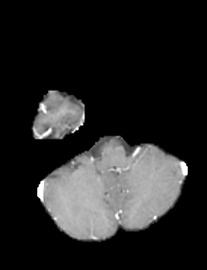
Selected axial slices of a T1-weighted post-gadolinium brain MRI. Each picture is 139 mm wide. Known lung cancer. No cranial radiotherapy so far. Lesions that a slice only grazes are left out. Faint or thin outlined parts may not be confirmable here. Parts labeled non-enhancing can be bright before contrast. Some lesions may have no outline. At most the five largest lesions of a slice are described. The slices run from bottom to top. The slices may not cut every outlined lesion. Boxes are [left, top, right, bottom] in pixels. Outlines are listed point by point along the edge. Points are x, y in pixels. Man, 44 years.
Slice 1: No metastasis is outlined at this level.
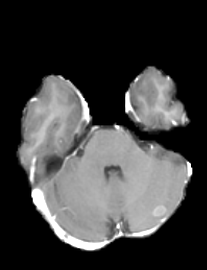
Slice 2: Poorly enhancing lesion in the left cerebellar hemisphere, 11 × 8 mm, (160, 210).
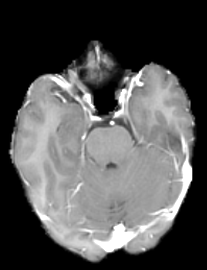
Slice 3: No metastasis is outlined at this level.
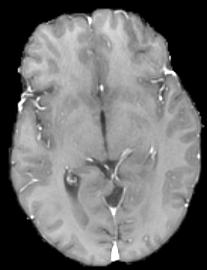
Slice 4: No metastasis is outlined at this level.
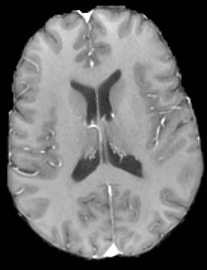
Slice 5: No metastasis is outlined at this level.
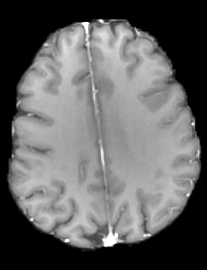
Slice 6: No lesion marked on this slice.
Findings: One metastasis of 11 × 8 mm (0.30 mL) lies in the left cerebellar hemisphere.